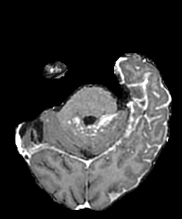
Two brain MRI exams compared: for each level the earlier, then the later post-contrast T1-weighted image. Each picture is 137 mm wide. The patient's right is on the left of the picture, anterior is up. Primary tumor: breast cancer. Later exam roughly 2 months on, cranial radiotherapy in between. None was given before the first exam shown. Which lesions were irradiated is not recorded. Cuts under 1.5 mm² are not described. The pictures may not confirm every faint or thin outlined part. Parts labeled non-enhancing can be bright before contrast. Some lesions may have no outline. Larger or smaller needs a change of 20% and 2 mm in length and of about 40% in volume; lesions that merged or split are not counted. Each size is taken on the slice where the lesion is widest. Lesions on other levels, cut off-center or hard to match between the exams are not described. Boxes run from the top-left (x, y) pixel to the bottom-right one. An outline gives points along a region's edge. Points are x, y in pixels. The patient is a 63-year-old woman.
Level 1, earlier: lesion in the posterior fossa, near the midline, 39 mm, largest parts at outline 77,117 80,119 80,124 78,127 76,127 76,124 73,122 73,119 and outline 114,113 118,113 118,115 114,117 111,122 106,126 103,125 99,129 95,128 89,129 87,127 92,125 97,126 102,115 112,115 and outline 91,134 96,134 95,136 91,136; lesion in the left temporo-occipital region, 4 mm, box (155, 152) to (157, 155); lesion in the left temporal lobe, 3 mm, box (144, 133) to (147, 136).
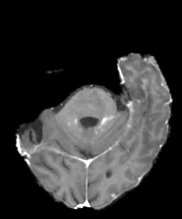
Level 1, later: the lesion in the posterior fossa, near the midline has a volume of 0.42 mL, previously 1.2 mL, largest parts at outline 111,115 114,116 113,119 107,122 100,127 102,119 105,116 109,117 and outline 101,128 103,128 104,130 103,131 101,131 and outline 75,118 77,119 78,119 78,123 77,124 75,124 73,122; the lesion in the left temporo-occipital region has no outline now; it measured 4 mm; the lesion in the left temporal lobe is no longer outlined (previously 3 mm).
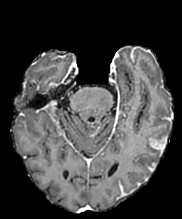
Level 2, earlier: lesion over the left cerebral hemisphere, 121 mm, largest parts at outline 118,180 121,180 121,184 124,188 124,191 127,195 117,200 118,197 121,196 120,189 118,186 and outline 135,46 140,46 144,49 150,50 152,54 142,50 140,48 138,48 134,51 134,54 135,55 134,58 135,62 133,62 130,58 130,55 132,51 132,48 and outline 167,135 169,136 167,140 167,145 165,147 162,156 160,156 161,152 152,148 149,145 149,138 152,137 157,140 161,140 163,137 165,138.
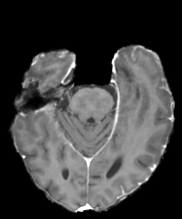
Level 2, later: the lesion over the left cerebral hemisphere is smaller: 35 mm, previously 121 mm (volume 10 to 0.68 mL), largest parts at outline 123,190 124,191 126,194 125,195 123,195 and outline 138,182 141,182 141,185 139,185 and outline 153,164 157,164 157,166 155,170 151,171 150,168 153,166.
Among the lesions described: one smaller and two no longer outlined.